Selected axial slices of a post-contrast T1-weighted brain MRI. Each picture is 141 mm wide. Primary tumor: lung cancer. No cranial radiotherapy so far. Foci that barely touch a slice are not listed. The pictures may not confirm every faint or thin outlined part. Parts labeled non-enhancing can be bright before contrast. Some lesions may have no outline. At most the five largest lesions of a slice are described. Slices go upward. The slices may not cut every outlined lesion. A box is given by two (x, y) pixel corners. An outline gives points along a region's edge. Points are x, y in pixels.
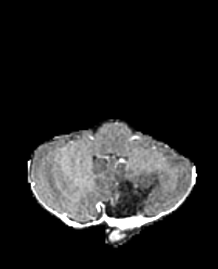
Slice 1: Surgical cavity in the left cerebellar hemisphere, 36 × 26 mm.
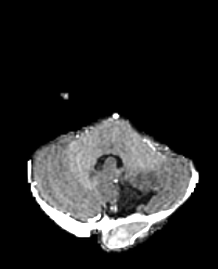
Slice 2: Enhancement along the surgical cavity in the cerebellum near the midline, 4 mm; surgical cavity in the left cerebellar hemisphere, 29 × 23 mm.
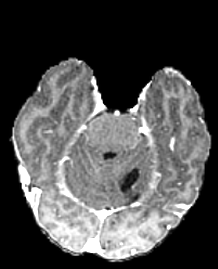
Slice 3: Surgical cavity in the left cerebellar hemisphere, 20 × 12 mm.
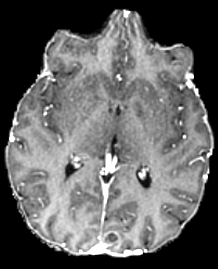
Slice 4: Centrally non-enhancing metastasis in the left parieto-occipital region, 14 × 13 mm.
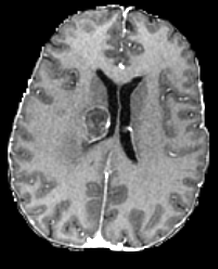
Slice 5: Metastatic lesion in the right cerebral hemisphere, 24 × 20 mm.
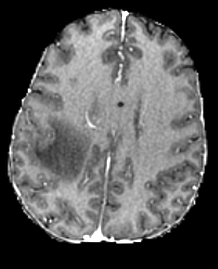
Slice 6: Lesion in the right cerebral hemisphere, 6 × 4 mm in two parts, parts at box (93, 116)-(96, 119) and box (96, 119)-(101, 124).
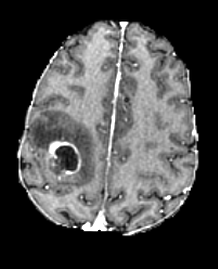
Slice 7: Ring-enhancing lesion in the right frontoparietal region, 28 × 26 mm.
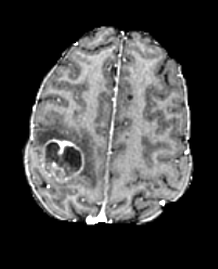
Slice 8: Ring-enhancing metastasis in the right frontoparietal region, 30 × 30 mm; lesion in the left frontoparietal region, 7 × 4 mm, outline (158, 182) (161, 183) (161, 186) (159, 186) (156, 190) (152, 190) (152, 184) (157, 184).
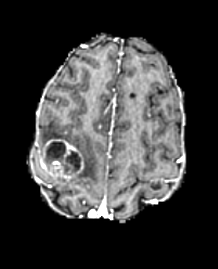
Slice 9: Centrally non-enhancing metastasis in the right frontoparietal region, 30 × 27 mm; metastatic lesion in the left frontoparietal region, 13 × 10 mm, outline (153, 179) (165, 179) (163, 182) (162, 191) (155, 194) (151, 192) (151, 180).
Findings: The exam shows four outlined metastases, 16 mL in all. The largest by volume, 30 × 30 mm, is in the right frontoparietal region. Surgical cavity in the left cerebellar hemisphere, 36 × 26 mm, with 0.01 mL of enhancing tissue at its margin.
Impression: Multiple brain metastases.